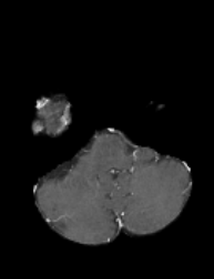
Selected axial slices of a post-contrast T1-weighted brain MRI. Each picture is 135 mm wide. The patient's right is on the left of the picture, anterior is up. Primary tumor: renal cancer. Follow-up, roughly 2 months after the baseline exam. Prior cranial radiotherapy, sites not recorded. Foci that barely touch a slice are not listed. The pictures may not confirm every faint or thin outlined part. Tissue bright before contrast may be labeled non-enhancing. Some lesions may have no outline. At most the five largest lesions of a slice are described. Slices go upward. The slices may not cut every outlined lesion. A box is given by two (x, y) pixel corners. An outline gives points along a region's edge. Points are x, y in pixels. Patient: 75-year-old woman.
Slice 1: No metastasis recorded here.
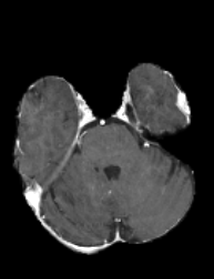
Slice 2: Plaque-like enhancing deposit over the left temporal region, 27 mm long and up to 6 mm thick, outline (174, 83) (177, 84) (177, 87) (184, 93) (185, 98) (188, 101) (189, 110) (191, 111) (189, 117) (191, 122) (186, 120) (187, 118) (181, 112) (180, 107) (176, 105) (176, 88).
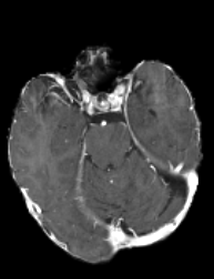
Slice 3: No lesion marked on this slice.
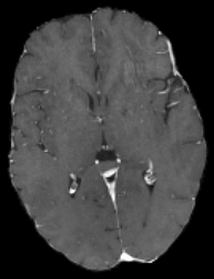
Slice 4: No metastasis is outlined at this level.
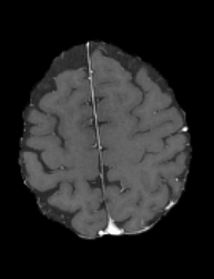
Slice 5: No metastasis recorded here.
- A single metastasis is outlined over the left temporal region: 27 × 8 mm, 1.1 mL.